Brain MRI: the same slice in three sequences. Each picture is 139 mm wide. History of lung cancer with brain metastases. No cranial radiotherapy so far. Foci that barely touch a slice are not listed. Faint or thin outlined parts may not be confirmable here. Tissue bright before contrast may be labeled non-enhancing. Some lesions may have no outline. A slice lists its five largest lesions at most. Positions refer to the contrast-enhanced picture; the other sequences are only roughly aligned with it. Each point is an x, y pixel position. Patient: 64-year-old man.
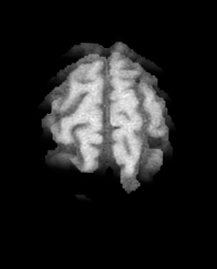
Unenhanced T1-weighted image.
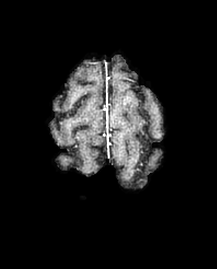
Post-contrast T1-weighted image.
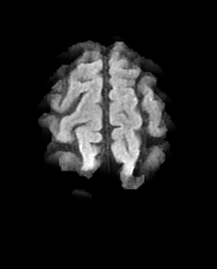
T2 FLAIR image.
- There is an enhancing metastasis in the left frontal lobe, measuring 7 × 4 mm. Position: (127, 99).